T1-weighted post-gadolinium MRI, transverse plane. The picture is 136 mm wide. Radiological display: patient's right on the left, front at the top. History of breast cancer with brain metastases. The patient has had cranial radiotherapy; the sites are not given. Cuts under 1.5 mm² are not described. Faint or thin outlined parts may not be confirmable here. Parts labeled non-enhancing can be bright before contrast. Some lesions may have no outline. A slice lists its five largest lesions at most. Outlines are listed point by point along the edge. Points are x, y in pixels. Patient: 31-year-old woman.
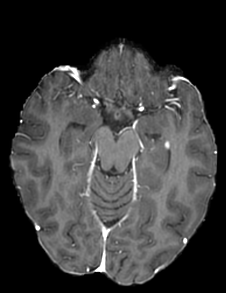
- An enhancing lesion, 5 × 4 mm, lies in the left cerebral hemisphere. In the picture: outline 165,141 169,141 169,149 165,149 164,147.